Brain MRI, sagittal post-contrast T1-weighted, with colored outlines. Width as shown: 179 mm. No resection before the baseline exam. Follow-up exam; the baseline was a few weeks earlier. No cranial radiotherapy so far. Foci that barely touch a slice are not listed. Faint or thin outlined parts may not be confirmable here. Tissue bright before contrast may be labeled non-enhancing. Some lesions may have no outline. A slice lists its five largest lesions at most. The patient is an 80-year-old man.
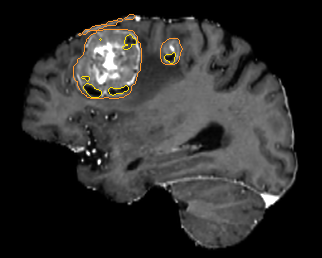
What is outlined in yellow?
The non-enhancing core, 10 × 6 mm.
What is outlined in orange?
There is a metastasis in the left frontal lobe, measuring 52 × 41 mm in three parts. A small part of it does not enhance. In the left frontoparietal region there is an enhancing lesion, 16 × 12 mm. It has a non-enhancing center.